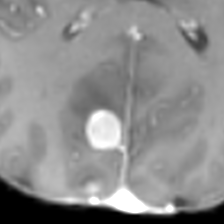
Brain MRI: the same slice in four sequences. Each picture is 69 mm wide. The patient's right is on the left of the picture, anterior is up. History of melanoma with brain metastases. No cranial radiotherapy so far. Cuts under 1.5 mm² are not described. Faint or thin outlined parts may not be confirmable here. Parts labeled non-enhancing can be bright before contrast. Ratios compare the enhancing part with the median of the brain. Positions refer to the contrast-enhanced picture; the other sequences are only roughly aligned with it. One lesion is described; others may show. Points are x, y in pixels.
Contrast-enhanced T1-weighted image.
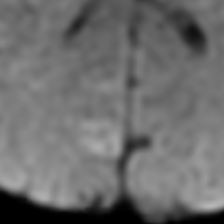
Diffusion-weighted image.
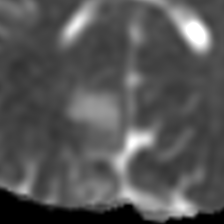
ADC map.
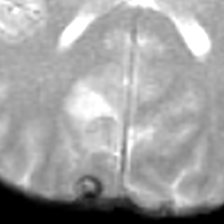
Susceptibility-weighted image.
- An enhancing lesion in the right parieto-occipital region measures 14 × 14 mm. Position: (104, 129).
- The ADC of the enhancing part is about 1.3 times that of brain.
- There is no marked susceptibility signal loss in it.